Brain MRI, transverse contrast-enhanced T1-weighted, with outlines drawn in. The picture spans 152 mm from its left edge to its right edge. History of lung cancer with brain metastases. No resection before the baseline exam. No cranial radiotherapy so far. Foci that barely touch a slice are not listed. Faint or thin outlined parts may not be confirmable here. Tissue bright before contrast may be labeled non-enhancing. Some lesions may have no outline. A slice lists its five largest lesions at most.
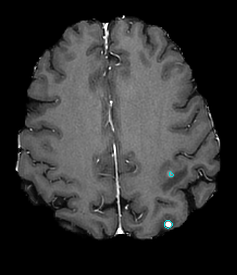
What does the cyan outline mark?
There is an enhancing lesion in the left parietal lobe, measuring 5 × 5 mm. There is a metastasis in the left frontoparietal region, measuring 3 mm.